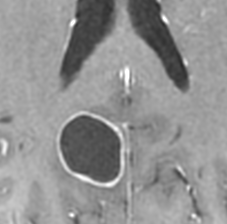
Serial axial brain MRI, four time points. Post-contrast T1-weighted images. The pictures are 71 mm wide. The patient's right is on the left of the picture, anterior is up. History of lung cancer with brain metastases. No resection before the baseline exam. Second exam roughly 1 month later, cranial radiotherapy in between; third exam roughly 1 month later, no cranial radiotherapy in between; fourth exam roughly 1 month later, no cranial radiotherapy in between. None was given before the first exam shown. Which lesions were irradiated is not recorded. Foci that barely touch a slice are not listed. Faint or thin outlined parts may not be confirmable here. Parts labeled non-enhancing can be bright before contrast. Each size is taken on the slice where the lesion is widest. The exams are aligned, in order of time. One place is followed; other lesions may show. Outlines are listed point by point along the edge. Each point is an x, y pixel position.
First exam: 28 × 22 mm, 6.8 mL, outline 74,107 121,124 130,151 116,188 81,184 57,161 56,127.
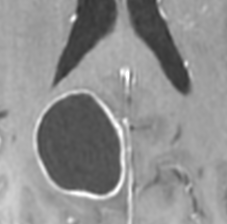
Second exam: 38 × 30 mm, 20 mL, outline 73,86 98,90 126,130 128,180 108,202 59,195 32,157 41,104.
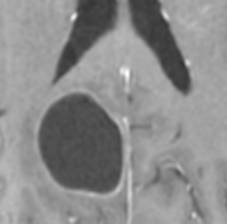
Third exam: 38 × 30 mm, 19 mL, faint, outline 67,86 95,90 128,130 128,176 112,200 61,193 39,169 34,119 45,98.
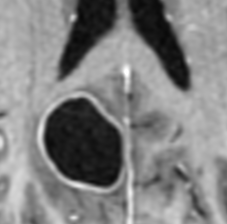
Fourth exam: 35 × 27 mm, 14 mL, faint, outline 72,90 96,95 126,130 126,177 109,195 58,183 34,144 41,112.
The images follow a lesion in the right parieto-occipital region. On the second exam, it has grown from 28 to 38 mm (volume 6.8 to 20 mL). On the third exam, it measures 38 mm, previously 38 mm (volume 20 to 19 mL). On the fourth exam, it measures 35 mm, previously 38 mm (volume 19 to 14 mL).